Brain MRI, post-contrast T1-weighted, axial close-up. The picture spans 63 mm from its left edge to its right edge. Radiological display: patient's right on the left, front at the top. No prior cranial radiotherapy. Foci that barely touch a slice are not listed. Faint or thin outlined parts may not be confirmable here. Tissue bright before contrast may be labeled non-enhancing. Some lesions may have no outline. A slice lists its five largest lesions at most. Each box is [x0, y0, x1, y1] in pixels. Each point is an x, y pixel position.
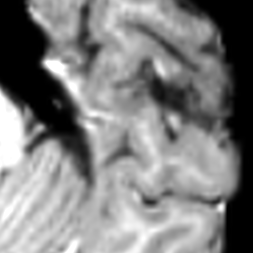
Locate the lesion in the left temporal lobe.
Box [173, 63, 181, 72].
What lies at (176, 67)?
A metastasis, 2 mm, lies in the left temporal lobe.
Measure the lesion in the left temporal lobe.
About 2 mm.